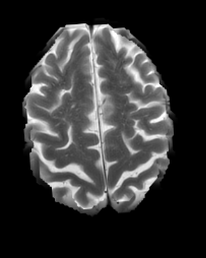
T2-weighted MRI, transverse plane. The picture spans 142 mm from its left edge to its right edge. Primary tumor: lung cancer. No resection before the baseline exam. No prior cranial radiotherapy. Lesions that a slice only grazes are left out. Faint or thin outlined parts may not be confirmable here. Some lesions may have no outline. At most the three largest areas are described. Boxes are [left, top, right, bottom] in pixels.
Edema of 12 × 10 mm is seen at this level, with no outlined lesion in it. Extent of the bright signal: box [39, 167, 55, 181].